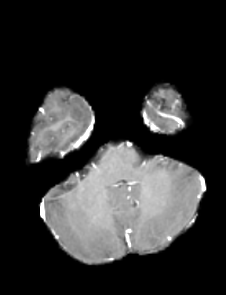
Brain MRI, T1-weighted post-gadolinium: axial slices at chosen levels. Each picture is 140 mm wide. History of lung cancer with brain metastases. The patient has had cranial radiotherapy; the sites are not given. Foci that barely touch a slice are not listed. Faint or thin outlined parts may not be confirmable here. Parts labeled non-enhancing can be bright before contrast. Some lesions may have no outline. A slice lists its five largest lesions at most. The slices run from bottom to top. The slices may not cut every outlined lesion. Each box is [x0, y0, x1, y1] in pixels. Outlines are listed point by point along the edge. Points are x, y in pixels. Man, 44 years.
Slice 1: No metastasis is outlined at this level.
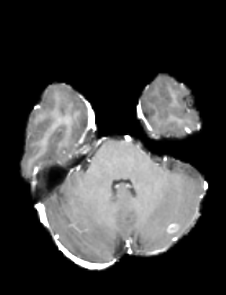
Slice 2: Enhancing nodule in the left cerebellar hemisphere, 8 × 7 mm.
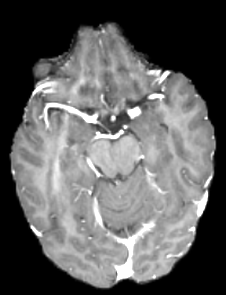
Slice 3: No metastasis is outlined at this level.
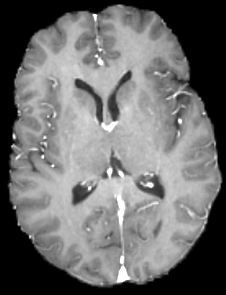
Slice 4: No lesion marked on this slice.
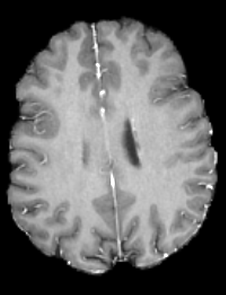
Slice 5: No metastasis recorded here.
- One metastasis of 8 × 7 mm (0.19 mL) lies in the left cerebellar hemisphere.